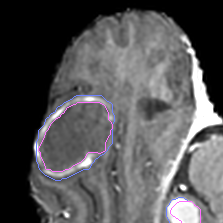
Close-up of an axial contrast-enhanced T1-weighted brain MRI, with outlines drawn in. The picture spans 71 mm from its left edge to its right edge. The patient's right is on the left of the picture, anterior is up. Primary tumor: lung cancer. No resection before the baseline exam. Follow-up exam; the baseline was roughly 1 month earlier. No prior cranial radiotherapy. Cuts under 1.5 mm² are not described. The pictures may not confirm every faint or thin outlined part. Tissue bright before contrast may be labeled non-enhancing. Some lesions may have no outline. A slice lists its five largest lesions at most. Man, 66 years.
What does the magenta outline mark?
The part labeled non-enhancing, 27 × 18 mm.
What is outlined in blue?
There is a ring-enhancing lesion in the right temporal lobe, measuring 31 × 21 mm. It enhances as a rim around a non-enhancing center. Near the tentorium on the right there is a metastatic lesion, 12 × 9 mm in the part shown. It has a part labeled non-enhancing.